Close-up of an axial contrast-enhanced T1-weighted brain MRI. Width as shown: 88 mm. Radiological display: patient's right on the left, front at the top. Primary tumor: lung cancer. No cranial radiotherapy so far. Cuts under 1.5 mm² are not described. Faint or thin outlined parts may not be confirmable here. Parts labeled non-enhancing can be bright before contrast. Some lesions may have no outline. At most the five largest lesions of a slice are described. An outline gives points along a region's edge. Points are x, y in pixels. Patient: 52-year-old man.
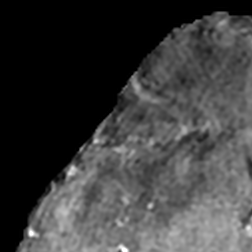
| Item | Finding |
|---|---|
| Cavity | in the right fronto-insular region, 32 × 23 mm; outline 128,86 159,101 186,108 191,114 187,131 175,143 154,143 150,137 104,137 103,122 |